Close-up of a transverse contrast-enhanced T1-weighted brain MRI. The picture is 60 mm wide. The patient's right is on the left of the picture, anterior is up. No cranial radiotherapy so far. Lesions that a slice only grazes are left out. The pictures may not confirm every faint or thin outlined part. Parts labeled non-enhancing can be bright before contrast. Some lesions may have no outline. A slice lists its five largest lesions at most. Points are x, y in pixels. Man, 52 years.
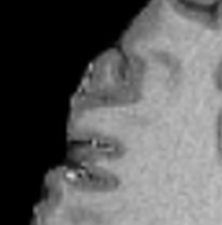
In the right frontal lobe there is a metastasis, 4 mm. Location in the picture: (70, 173).